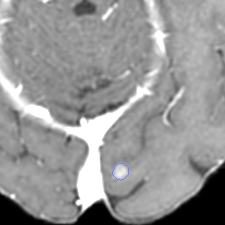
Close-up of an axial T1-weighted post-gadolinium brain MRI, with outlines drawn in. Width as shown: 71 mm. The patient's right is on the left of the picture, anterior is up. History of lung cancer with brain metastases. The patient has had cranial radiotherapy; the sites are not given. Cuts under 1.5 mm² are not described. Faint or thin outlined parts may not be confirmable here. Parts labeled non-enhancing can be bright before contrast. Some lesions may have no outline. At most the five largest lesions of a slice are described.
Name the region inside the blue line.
Near the midline there is an enhancing lesion, 5 × 5 mm.